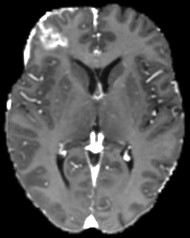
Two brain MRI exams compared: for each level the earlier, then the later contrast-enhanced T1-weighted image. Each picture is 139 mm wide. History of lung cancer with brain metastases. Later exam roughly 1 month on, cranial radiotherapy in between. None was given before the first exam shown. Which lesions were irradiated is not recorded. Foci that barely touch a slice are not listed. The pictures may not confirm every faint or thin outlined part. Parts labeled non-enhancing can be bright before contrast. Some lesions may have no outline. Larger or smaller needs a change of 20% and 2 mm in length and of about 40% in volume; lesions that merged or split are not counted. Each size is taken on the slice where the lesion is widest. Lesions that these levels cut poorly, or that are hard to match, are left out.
Level 1, earlier: enhancing tissue at the cavity margin in the right frontal lobe, 27 mm.
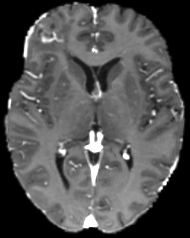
Level 1, later: the enhancing tissue at the cavity margin in the right frontal lobe has a volume of 1.1 mL, previously 2.5 mL.
Outlined metastases on the whole exam apart from tissue at the site of surgery: none earlier, none now. Their volume is 0 mL, previously 0 mL.